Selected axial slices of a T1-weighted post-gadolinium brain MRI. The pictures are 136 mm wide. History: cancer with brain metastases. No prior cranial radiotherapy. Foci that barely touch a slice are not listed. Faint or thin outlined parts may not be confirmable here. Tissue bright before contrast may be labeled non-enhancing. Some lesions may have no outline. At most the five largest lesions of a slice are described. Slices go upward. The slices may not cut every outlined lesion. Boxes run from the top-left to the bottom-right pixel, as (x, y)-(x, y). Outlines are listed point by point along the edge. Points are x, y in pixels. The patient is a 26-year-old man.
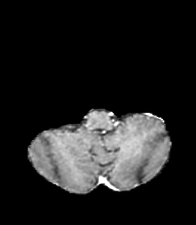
Slice 1: No lesion marked on this slice.
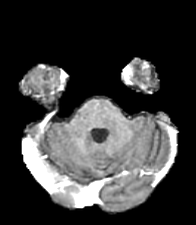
Slice 2: No lesion marked on this slice.
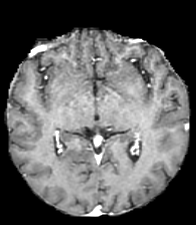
Slice 3: No metastasis recorded here.
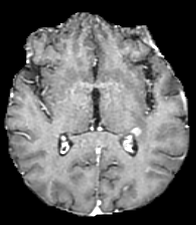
Slice 4: Metastasis in the left cerebral hemisphere, 8 × 7 mm, (137, 131).
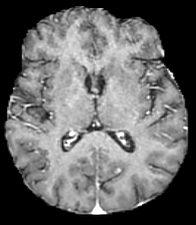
Slice 5: Enhancing lesion in the left parietal lobe, 6 × 4 mm, (118, 170).
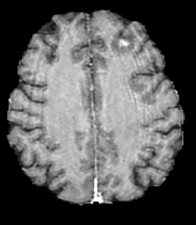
Slice 6: Enhancing nodule in the left frontal lobe, 8 × 7 mm, (122, 43).
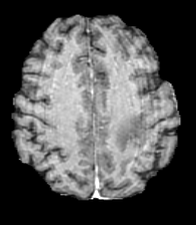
Slice 7: No metastasis is outlined at this level.
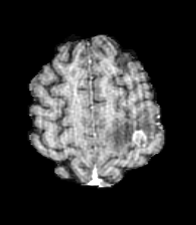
Slice 8: Enhancing metastasis in the left frontoparietal region, 13 × 12 mm, (139, 139).
The exam shows four outlined metastases, 1.2 mL in all. The largest by volume, 13 × 12 mm, is in the left frontoparietal region.